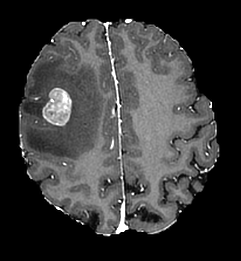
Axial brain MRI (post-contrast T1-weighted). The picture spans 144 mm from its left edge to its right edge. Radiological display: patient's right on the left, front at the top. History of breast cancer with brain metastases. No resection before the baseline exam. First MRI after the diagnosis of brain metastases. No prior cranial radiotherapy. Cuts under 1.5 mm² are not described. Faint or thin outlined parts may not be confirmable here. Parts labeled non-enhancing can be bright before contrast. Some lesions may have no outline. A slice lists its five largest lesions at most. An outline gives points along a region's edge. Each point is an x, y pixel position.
There is an enhancing metastasis in the right frontal lobe, measuring 24 × 20 mm. In the picture: outline (54, 88) (66, 90) (73, 100) (71, 119) (62, 127) (43, 119) (43, 107).